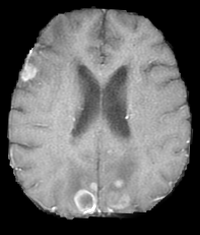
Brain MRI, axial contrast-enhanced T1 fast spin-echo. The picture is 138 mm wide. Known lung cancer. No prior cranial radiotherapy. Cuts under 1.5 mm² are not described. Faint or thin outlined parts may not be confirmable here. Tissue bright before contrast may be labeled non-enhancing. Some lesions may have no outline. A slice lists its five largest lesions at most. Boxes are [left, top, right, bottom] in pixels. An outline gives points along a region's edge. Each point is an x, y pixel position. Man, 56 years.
A resection cavity of 23 × 14 mm lies in the right frontal lobe. Position: outline 39,43 47,44 46,46 47,48 51,47 62,53 60,56 57,56 54,53 51,53 49,51 43,53 42,57 44,62 38,63 37,65 33,63 30,63 29,62 30,53 35,46. There is enhancing tissue at the cavity margin in the right frontal lobe, measuring 14 × 11 mm. Location in the picture: box [22, 63, 39, 81]. In the right parieto-occipital region there is a ring-enhancing metastasis, 24 × 17 mm in two parts. It is ring-enhancing. Location in the picture: parts at box [75, 190, 97, 215] and box [90, 183, 98, 190]. In the left parieto-occipital region there is a lesion, 13 × 12 mm. It barely stands out from the surrounding brain here. Position: box [109, 193, 126, 210].